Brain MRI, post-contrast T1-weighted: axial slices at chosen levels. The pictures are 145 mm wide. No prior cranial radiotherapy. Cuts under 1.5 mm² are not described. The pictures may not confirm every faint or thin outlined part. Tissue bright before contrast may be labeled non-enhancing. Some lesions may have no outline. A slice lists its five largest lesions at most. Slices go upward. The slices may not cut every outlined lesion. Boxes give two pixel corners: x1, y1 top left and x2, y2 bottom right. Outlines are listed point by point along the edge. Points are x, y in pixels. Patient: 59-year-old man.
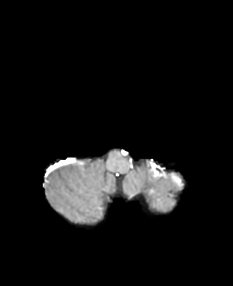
Slice 1: Enhancing lesion in the left cerebellar hemisphere, 5 × 4 mm, outline 151,188 154,188 155,194 149,195 149,190.
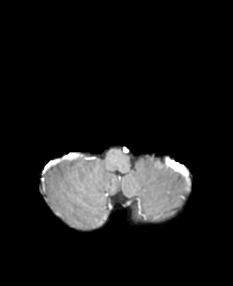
Slice 2: Lesion in the right cerebellar hemisphere, 4 mm, box x1=94 y1=217 x2=98 y2=222.
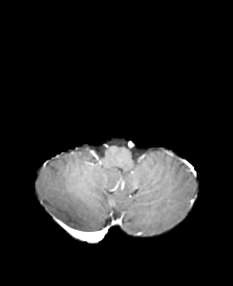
Slice 3: Enhancing metastasis in the cerebellum near the midline, 5 × 5 mm, outline 110,199 113,199 116,205 109,206 108,201.
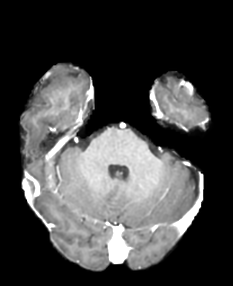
Slice 4: No metastasis recorded here.
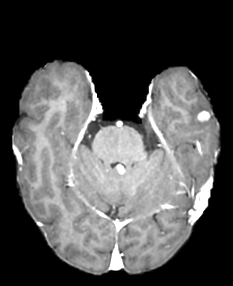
Slice 5: Enhancing metastasis near the midline, 8 × 6 mm, outline 120,163 125,167 126,172 124,175 120,175 115,170 115,166; metastasis in the left temporal lobe, 10 × 8 mm, outline 203,109 211,113 211,118 207,122 201,123 197,120 197,114.
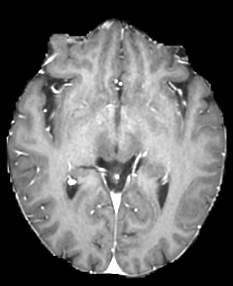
Slice 6: No metastasis is outlined at this level.
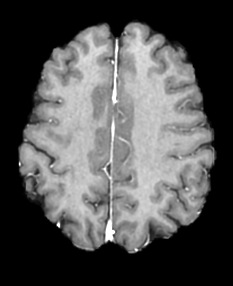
Slice 7: No lesion marked on this slice.
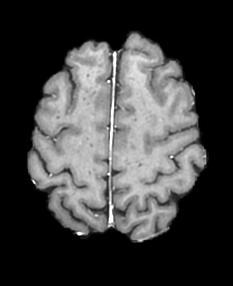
Slice 8: Faint lesion in the paramedian frontoparietal region, 3 mm, box x1=114 y1=152 x2=119 y2=155.
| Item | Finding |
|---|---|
| Metastases | 6, total 0.58 mL |
| Largest by volume | 10 × 8 mm in the left temporal lobe |